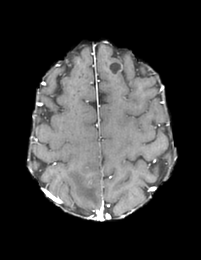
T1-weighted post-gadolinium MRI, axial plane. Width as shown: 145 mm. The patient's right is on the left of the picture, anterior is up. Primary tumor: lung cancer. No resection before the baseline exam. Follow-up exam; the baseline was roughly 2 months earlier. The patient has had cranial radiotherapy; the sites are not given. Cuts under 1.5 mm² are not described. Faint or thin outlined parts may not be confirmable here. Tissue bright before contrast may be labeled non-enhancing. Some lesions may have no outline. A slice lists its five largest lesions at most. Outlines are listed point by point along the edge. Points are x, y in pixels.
- In the left frontal lobe there is a metastatic lesion, 12 × 11 mm. Location in the picture: outline 109,62 118,62 123,65 122,71 117,76 112,76 107,71.
- A largely non-enhancing lesion in the left frontal lobe measures 6 × 5 mm. Location in the picture: outline 152,121 156,123 156,129 150,127.